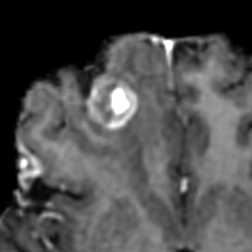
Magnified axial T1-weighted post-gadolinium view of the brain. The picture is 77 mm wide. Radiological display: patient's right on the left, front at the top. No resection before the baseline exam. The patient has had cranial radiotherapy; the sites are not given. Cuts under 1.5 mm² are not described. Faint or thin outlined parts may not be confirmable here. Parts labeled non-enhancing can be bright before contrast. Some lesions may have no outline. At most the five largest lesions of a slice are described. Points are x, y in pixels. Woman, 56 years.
In the right frontal lobe there is an enhancing metastasis, 18 × 17 mm. It has a non-enhancing center. In the picture: (110, 104).